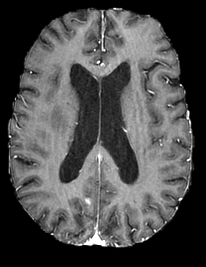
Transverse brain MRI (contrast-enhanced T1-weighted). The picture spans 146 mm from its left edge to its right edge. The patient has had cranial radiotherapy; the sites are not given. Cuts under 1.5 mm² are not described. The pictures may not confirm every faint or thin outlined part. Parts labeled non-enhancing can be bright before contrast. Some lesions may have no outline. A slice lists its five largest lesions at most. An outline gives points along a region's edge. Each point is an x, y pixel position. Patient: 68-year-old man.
{"lesion 1": "enhancing nodule in the right parietal lobe, 7 × 6 mm; outline 84,197 91,197 92,204 91,205 86,204"}